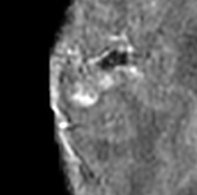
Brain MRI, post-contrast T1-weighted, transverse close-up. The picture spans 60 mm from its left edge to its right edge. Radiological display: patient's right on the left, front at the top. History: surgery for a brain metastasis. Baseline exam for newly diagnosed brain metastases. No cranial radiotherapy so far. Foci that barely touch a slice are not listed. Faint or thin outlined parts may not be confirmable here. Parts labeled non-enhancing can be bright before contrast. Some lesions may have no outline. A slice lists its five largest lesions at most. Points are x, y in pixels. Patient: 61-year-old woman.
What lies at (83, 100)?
Enhancing tissue at the cavity margin in the right frontal lobe measures 13 × 6 mm in two parts.